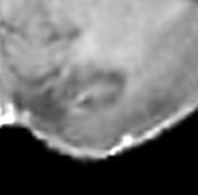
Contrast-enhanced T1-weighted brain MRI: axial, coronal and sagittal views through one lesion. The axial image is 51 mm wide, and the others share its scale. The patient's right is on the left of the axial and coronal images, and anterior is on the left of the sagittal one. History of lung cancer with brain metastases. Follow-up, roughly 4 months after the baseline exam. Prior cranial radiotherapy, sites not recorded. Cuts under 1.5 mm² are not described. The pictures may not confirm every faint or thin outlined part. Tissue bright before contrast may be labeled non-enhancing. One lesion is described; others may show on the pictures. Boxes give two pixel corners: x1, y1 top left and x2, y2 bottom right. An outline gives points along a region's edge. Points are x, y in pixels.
Axial: 9 × 5 mm, faint, outline 88,84 94,86 95,92 85,101 77,104 77,107 83,109 84,113 71,114 67,108 68,104 74,100 80,92 84,92.
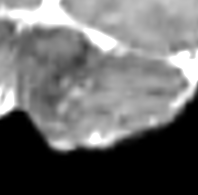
Coronal: 12 × 4 mm in two parts, parts at outline 71,86 84,93 77,101 69,101 67,112 60,115 56,106 67,100 and box x1=84 y1=78 x2=93 y2=87.
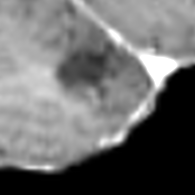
Sagittal: 8 × 3 mm in two parts, faint, parts at box x1=84 y1=87 x2=95 y2=95 and box x1=103 y1=78 x2=112 y2=87.
{"lesion": "enhancing tissue at the cavity margin in the left cerebellar hemisphere", "size": "9 mm in the axial plane and 9 mm in height, 0.07 mL"}